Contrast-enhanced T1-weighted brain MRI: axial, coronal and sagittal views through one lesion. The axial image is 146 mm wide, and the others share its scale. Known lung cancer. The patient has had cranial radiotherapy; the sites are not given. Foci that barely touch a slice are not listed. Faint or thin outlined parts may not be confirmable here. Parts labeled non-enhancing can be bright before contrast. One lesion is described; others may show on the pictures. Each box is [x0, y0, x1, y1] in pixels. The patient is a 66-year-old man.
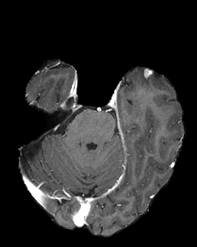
Axial: 9 × 8 mm, box [143, 68, 155, 79].
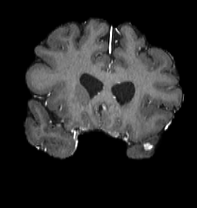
Coronal: 9 × 7 mm, box [143, 142, 154, 151].
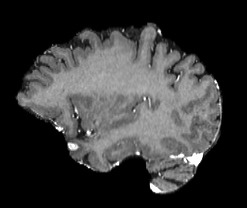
Sagittal: 9 × 7 mm, box [67, 142, 79, 151].
There is an enhancing lesion in the left temporal lobe. Overall size: 9 × 8 mm axially, 6 mm craniocaudally; volume 0.21 mL.